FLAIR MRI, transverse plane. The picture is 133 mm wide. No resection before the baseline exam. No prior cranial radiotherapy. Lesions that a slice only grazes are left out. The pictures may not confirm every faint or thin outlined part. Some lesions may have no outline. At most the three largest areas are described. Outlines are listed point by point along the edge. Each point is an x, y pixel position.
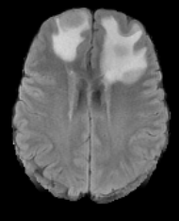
Bright signal of 53 × 43 mm, in keeping with edema, lies around a 20 × 16 mm lesion in the left frontal lobe. Extent of the bright signal: outline (107, 17) (116, 18) (124, 34) (128, 33) (134, 24) (143, 31) (136, 49) (146, 48) (147, 67) (133, 83) (117, 81) (104, 84) (101, 59) (106, 32) (101, 21), except outline (122, 37) (129, 38) (133, 53) (124, 60) (111, 59) (111, 47). Bright signal of 40 × 25 mm, in keeping with edema, lies around a 20 × 16 mm lesion in the right frontal lobe. Extent of the bright signal: outline (83, 11) (86, 11) (90, 16) (90, 28) (82, 35) (84, 41) (77, 49) (76, 58) (73, 61) (62, 60) (55, 54) (53, 47) (53, 34) (57, 31) (57, 18) (60, 18) (60, 26) (62, 28) (71, 30) (78, 27) (83, 21).